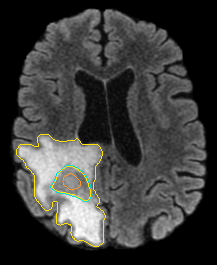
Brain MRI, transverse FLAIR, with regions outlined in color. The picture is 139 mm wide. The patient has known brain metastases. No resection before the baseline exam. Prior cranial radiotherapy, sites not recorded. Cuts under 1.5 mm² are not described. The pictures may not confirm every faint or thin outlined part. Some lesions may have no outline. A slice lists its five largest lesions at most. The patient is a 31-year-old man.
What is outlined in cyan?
A lesion in the right frontoparietal region measures 27 × 21 mm.
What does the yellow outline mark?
FLAIR-bright signal (edema or treatment change), covering 19.8 cm² of this slice.
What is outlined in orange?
The non-enhancing core, 12 × 9 mm.